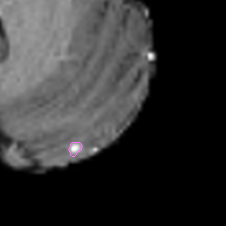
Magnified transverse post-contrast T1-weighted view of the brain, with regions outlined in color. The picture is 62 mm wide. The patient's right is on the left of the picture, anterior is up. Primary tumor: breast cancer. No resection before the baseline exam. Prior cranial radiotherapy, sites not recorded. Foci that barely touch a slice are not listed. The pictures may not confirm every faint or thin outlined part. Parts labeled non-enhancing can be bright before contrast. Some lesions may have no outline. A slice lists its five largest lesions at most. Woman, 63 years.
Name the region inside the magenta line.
An enhancing lesion in the left cerebellar hemisphere measures 4 mm.